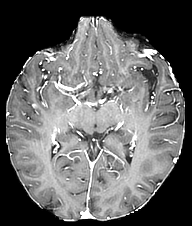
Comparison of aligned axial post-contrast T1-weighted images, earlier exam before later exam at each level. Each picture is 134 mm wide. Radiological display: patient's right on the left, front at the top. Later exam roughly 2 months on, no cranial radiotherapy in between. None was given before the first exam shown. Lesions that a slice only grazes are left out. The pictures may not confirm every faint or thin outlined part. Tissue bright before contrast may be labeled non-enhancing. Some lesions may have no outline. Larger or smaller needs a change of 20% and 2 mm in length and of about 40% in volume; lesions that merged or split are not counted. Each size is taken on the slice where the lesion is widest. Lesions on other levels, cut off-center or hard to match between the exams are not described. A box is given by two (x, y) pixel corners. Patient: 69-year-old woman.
Level 1, earlier: lesion in the right temporal lobe, 5 mm, box (32, 103)-(38, 109).
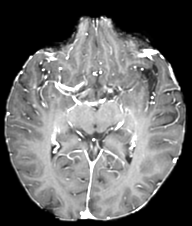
Level 1, later: the lesion in the right temporal lobe measures 4 mm against 5 mm before (volume 0.04 to 0.01 mL), box (33, 104)-(37, 108).
- Lesions described: one.